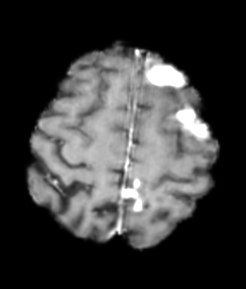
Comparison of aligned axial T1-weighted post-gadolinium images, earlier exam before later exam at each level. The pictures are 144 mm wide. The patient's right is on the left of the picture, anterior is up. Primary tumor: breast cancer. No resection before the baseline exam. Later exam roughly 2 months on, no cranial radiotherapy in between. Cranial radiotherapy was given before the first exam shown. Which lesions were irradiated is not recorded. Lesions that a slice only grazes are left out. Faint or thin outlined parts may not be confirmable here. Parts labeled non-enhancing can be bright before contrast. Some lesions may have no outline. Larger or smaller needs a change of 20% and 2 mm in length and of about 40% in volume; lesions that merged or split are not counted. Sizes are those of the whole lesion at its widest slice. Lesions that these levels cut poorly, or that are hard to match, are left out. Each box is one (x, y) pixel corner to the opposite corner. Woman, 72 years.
Level 1, earlier: lesion in the left frontoparietal region, 25 mm, box (123, 181) to (143, 213); lesion in the left frontal lobe, 29 mm, box (146, 57) to (187, 87).
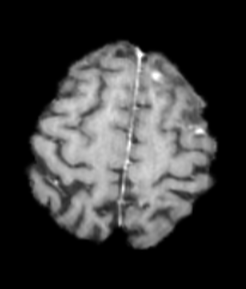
Level 1, later: the lesion in the left frontoparietal region is smaller: 5 mm, previously 25 mm (volume 2.7 to 0.01 mL), box (139, 200) to (145, 206); the lesion in the left frontal lobe has shrunk from 29 to 13 mm (volume 3.0 to 0.29 mL), box (151, 70) to (165, 83).
- Among the lesions described: two smaller.